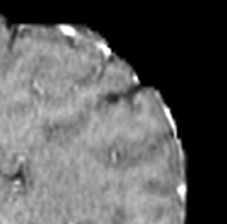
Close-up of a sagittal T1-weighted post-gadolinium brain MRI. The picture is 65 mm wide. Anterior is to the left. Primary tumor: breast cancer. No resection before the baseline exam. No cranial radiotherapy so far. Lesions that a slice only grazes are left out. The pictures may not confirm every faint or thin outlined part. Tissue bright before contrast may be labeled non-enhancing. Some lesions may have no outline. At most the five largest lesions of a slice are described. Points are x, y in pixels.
A sheet-like enhancing lesion over the right parieto-occipital region measures 26 mm long and up to 3 mm thick. Its enhancement is faint at this level. Position: (161, 104).